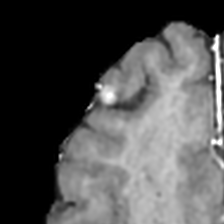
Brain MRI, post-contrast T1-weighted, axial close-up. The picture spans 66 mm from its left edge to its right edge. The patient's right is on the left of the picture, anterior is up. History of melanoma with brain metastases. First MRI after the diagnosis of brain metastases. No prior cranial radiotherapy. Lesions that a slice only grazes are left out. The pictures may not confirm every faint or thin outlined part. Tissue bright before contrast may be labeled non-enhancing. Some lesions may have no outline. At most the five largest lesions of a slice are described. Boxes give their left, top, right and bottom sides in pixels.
- There is an enhancing metastasis at the surface of the right frontal lobe, measuring 6 × 5 mm. In the picture: box left=99, top=85, right=116, bottom=104.